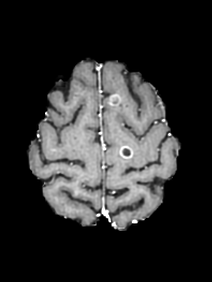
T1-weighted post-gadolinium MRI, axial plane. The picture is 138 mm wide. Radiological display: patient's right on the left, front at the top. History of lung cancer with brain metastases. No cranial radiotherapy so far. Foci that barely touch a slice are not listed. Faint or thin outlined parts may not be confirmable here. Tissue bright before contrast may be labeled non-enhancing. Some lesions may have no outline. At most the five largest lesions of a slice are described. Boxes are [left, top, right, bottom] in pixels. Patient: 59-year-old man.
Findings: Four lesions are outlined on this slice. There is a lesion in the right frontoparietal region, measuring 2 mm. It barely stands out from the surrounding brain here. Position: box [53, 149, 56, 151]. In the right parietal lobe there is a metastasis, 3 mm. Position: box [74, 190, 78, 195]. An enhancing nodule in the left frontal lobe measures 10 × 9 mm. It has a non-enhancing center. Position: box [107, 93, 121, 106]. An enhancing nodule, 11 × 10 mm, lies in the left frontoparietal region. A rim of enhancement surrounds a non-enhancing core. Location in the picture: box [119, 146, 133, 160].
Impression: Multiple brain metastases.